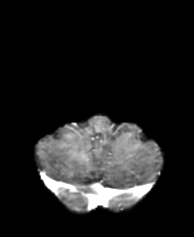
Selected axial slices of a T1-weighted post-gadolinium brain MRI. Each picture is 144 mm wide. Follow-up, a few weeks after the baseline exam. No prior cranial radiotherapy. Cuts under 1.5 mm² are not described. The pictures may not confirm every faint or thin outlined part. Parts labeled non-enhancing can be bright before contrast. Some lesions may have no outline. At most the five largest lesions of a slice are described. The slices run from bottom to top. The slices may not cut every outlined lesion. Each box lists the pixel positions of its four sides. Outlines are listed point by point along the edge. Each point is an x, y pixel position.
Slice 1: No lesion marked on this slice.
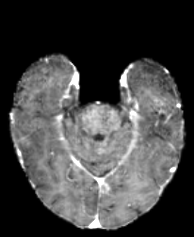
Slice 2: Enhancing metastasis near the tentorium on the left, 10 × 9 mm.
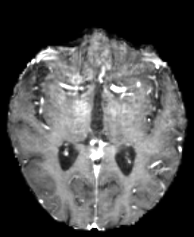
Slice 3: Metastasis in the right cerebral hemisphere, 11 × 10 mm.
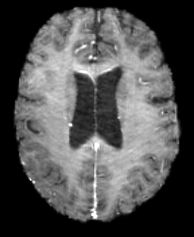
Slice 4: No metastasis recorded here.
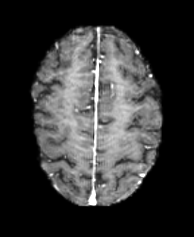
Slice 5: No metastasis is outlined at this level.
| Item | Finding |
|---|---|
| Metastases | 2, total 0.64 mL |
| Largest by volume | 10 × 9 mm near the tentorium on the left |